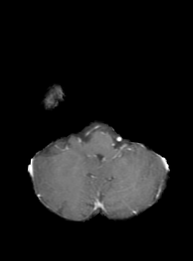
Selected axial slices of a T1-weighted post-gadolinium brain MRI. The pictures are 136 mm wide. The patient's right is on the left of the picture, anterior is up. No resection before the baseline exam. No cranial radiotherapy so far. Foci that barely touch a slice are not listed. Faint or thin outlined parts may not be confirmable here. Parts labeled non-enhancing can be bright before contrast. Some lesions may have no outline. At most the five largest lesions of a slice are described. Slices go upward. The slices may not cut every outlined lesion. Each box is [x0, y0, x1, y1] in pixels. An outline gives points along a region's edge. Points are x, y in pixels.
Slice 1: No lesion marked on this slice.
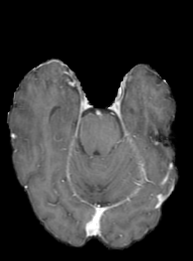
Slice 2: No metastasis recorded here.
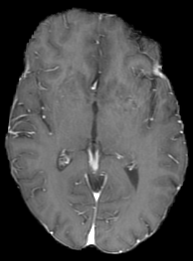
Slice 3: No metastasis recorded here.
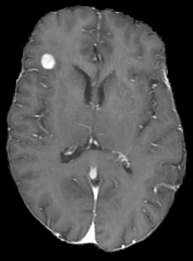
Slice 4: Metastasis in the right frontal lobe, 14 × 12 mm, (48, 61).
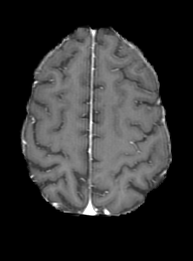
Slice 5: No metastasis recorded here.
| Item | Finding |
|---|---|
| Metastasis | single, 14 × 12 mm in the right frontal lobe, 1.0 mL |